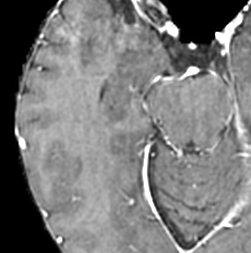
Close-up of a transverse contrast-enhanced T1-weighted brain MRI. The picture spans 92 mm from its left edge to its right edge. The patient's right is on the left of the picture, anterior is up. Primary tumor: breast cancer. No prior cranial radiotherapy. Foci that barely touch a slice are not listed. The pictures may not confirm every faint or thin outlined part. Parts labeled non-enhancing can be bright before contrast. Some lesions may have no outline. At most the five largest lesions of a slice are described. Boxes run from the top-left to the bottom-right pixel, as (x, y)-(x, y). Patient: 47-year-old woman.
{"lesion 1": "metastasis in the right temporal lobe, 4 mm, with a part labeled non-enhancing; box (122, 104)-(131, 110)"}